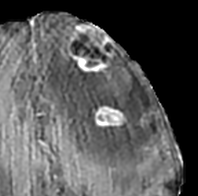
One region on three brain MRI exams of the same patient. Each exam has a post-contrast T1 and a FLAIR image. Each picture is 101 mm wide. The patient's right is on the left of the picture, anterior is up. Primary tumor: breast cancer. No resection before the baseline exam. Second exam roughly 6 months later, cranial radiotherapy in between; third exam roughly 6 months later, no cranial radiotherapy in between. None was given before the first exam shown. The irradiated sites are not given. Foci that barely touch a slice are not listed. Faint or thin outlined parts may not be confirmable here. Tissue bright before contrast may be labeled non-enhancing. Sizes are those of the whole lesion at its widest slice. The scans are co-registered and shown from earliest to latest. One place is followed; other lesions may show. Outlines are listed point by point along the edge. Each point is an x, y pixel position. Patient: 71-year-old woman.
First exam: 28 × 23 mm, 8.6 mL, outline 82,23 99,26 117,44 110,67 103,72 86,73 66,54 71,32.
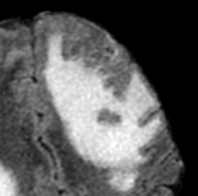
First exam, FLAIR: edema 90 × 49 mm at this level.
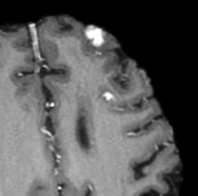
Second exam: 12 × 9 mm, 0.47 mL, outline 86,29 101,29 103,31 103,45 99,48 92,46 84,35.
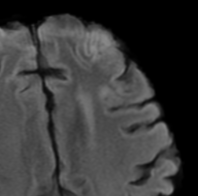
Second exam, FLAIR: edema 16 × 14 mm at this level, 1.6 mL in all.
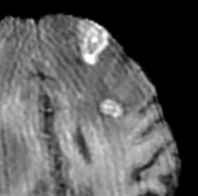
Third exam: 23 × 17 mm, 2.6 mL, outline 81,22 90,26 100,26 109,34 109,45 99,55 99,60 94,65 89,65 81,59 81,41 78,39 78,27.
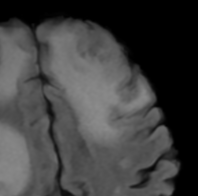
Third exam, FLAIR: edema 66 × 40 mm at this level.
A metastasis in the left frontal lobe is followed. On the second exam, it is smaller: 12 mm, previously 28 mm. On the third exam, it has grown from 12 to 23 mm.